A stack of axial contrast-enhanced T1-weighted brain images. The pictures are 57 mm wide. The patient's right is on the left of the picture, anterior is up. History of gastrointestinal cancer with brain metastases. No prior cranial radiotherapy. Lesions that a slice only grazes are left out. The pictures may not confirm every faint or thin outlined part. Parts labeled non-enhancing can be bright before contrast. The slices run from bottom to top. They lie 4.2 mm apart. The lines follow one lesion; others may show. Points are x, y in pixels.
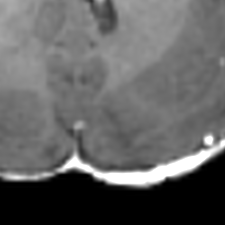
Slice 1: the lesion has no outline here.
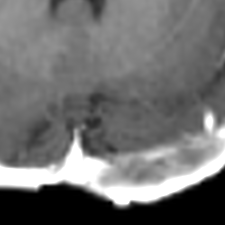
Slice 2: 6 × 3 mm, (144, 155).
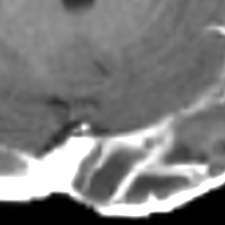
Slice 3: 12 mm long and up to 4 mm thick, (156, 157).
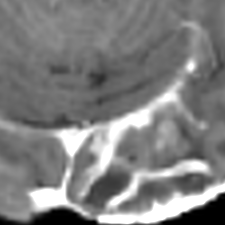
Slice 4: 26 mm long and up to 7 mm thick, (104, 145).
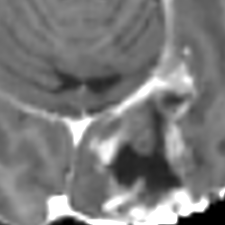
Slice 5: 38 × 16 mm in four parts, largest parts at (94, 144) and (152, 87) and (188, 105).
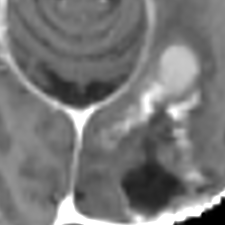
Slice 6: 24 × 14 mm in three parts, parts at (146, 106) and (162, 77) and (178, 110).
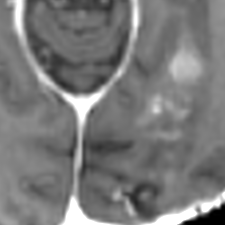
Slice 7: 19 mm long and up to 5 mm thick, faint, (176, 103).
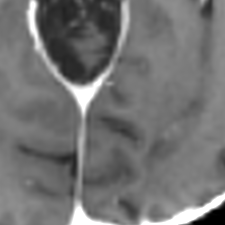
Slice 8: the lesion has no outline here.
The images show enhancement along the surgical cavity near the tentorium on the left. It extends over 38 mm in the axial plane and 24 mm in height; volume 1.6 mL.